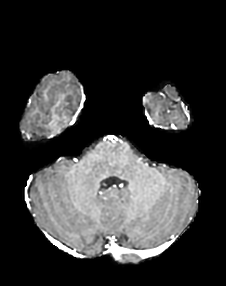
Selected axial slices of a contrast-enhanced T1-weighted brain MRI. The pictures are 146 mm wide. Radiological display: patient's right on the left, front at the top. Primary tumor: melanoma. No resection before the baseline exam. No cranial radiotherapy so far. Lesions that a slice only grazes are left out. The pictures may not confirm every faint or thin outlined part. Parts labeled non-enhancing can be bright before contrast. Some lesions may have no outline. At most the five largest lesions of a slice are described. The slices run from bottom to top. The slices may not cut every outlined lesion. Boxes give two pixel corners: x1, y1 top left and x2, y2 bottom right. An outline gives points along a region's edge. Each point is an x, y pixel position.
Slice 1: No metastasis is outlined at this level.
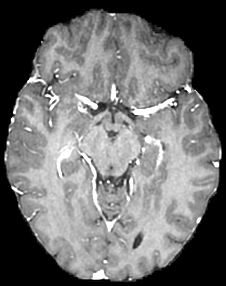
Slice 2: No lesion marked on this slice.
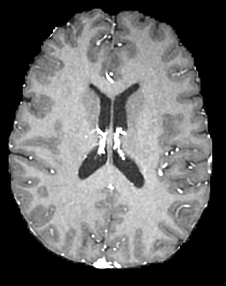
Slice 3: No metastasis recorded here.
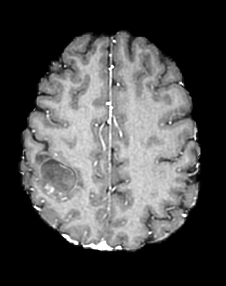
Slice 4: Largely non-enhancing metastasis in the right frontoparietal region, 27 × 23 mm.
A single metastasis is outlined in the right frontoparietal region: 27 × 23 mm, 6.4 mL.